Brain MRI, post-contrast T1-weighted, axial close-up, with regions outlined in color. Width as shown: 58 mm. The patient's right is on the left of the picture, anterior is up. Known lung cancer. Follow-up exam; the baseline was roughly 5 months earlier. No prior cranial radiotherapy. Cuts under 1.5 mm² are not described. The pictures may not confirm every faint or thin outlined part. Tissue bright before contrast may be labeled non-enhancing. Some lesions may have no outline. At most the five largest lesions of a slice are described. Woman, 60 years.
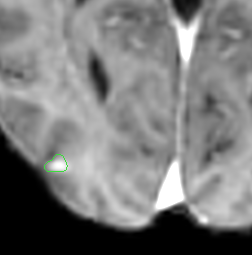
Green: tumor.
In the right occipital lobe there is an enhancing metastasis, 5 × 4 mm.